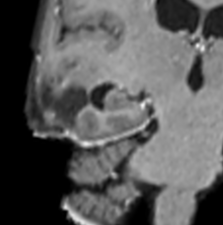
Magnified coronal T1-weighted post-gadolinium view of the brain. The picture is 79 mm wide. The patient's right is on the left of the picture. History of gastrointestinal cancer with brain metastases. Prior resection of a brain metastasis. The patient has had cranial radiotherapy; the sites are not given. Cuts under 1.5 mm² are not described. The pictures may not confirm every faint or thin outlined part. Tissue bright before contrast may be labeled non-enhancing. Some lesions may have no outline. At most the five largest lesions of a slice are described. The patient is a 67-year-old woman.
A resection cavity of 19 × 17 mm lies in the right temporal lobe.